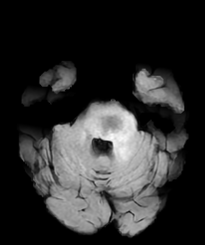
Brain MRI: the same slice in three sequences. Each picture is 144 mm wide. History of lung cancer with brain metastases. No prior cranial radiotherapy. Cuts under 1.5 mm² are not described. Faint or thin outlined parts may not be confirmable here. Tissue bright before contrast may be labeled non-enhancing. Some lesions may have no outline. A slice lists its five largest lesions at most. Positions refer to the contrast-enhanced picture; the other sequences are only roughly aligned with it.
FLAIR image.
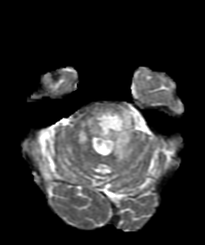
T2-weighted image.
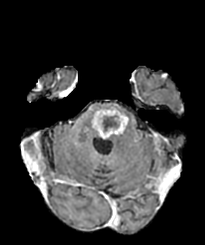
T1-weighted post-gadolinium image.
{"lesion 1": "enhancing mass in the brainstem, 27 × 22 mm, rim-enhancing, edema 45 × 40 mm"}